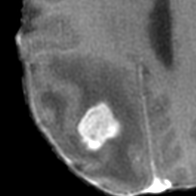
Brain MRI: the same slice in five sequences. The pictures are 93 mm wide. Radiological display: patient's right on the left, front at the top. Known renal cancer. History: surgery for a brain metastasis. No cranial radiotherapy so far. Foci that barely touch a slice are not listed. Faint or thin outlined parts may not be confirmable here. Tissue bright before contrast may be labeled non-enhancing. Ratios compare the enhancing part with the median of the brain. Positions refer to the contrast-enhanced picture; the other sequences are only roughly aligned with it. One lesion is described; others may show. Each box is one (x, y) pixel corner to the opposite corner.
Contrast-enhanced T1-weighted image.
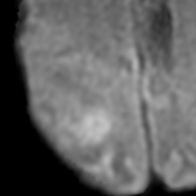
Diffusion-weighted image.
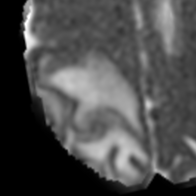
ADC map.
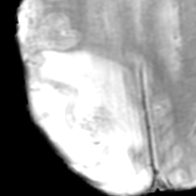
Susceptibility-weighted image.
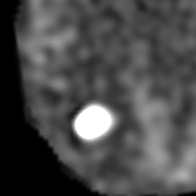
Arterial spin labeling perfusion image.
A metastasis, 26 × 21 mm, lies in the right frontoparietal region. In the picture: box (75, 102) to (121, 154). The ADC of the enhancing part is about 1.4 times that of brain. There is no marked susceptibility signal loss in it. The ASL signal of the enhancing part is about 2.7 times that of brain.